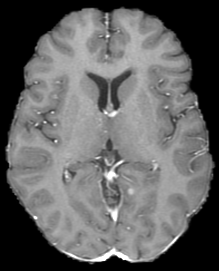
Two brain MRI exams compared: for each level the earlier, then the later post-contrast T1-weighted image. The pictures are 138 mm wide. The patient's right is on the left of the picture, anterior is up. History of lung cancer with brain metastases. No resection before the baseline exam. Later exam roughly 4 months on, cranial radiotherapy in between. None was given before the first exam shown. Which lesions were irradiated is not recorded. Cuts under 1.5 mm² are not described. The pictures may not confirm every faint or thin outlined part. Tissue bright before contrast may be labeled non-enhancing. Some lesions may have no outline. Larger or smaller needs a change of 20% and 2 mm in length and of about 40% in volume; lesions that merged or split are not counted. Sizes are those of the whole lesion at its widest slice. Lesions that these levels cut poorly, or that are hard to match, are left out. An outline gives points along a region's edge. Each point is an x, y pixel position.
Level 1, earlier: lesion near the tentorium on the left, 6 mm, outline (131, 187) (134, 190) (133, 196) (127, 194) (127, 189).
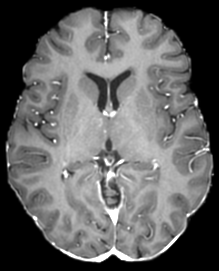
Level 1, later: the lesion near the tentorium on the left is no longer outlined (previously 6 mm).
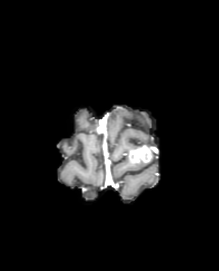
Level 2, earlier: lesion in the left frontoparietal region, 18 mm, outline (144, 145) (152, 151) (152, 160) (148, 164) (144, 164) (142, 160) (140, 164) (130, 164) (128, 160) (129, 151).
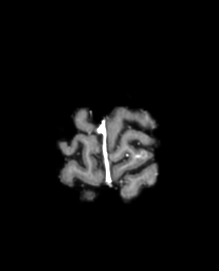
Level 2, later: the lesion in the left frontoparietal region has a volume of 0.13 mL, previously 2.0 mL, parts at outline (139, 154) (143, 156) (143, 158) (135, 157) (135, 155) and outline (143, 151) (147, 152) (145, 154) (147, 156) (143, 155).
- Among the lesions described: one no longer outlined.